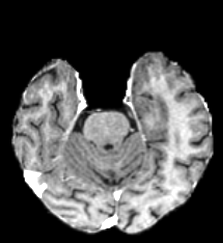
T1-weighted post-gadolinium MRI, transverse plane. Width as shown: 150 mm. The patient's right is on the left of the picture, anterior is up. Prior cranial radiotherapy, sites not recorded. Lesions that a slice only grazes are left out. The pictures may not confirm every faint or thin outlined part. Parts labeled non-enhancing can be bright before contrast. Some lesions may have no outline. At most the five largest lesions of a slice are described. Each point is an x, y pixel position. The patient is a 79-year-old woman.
- A poorly enhancing lesion in the left temporal lobe measures 3 mm. In the picture: (198, 133).